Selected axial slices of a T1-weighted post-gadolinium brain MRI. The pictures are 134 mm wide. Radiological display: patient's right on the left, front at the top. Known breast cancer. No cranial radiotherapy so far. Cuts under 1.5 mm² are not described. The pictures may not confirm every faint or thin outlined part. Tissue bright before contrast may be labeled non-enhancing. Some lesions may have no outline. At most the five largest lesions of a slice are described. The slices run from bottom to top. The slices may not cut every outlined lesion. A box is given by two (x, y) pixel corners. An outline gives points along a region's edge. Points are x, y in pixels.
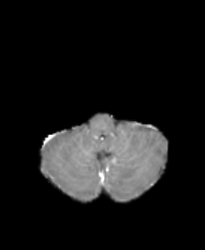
Slice 1: Poorly enhancing lesion in the left medial cerebellum, 5 × 4 mm, outline (114, 158) (117, 159) (116, 165) (113, 165) (110, 162) (110, 159).
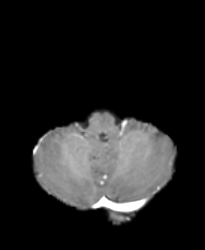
Slice 2: No metastasis is outlined at this level.
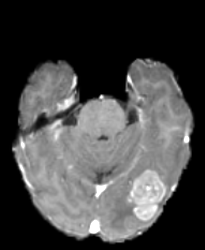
Slice 3: Metastasis near the tentorium on the left, 35 × 27 mm.
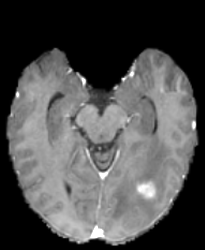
Slice 4: Enhancing mass near the tentorium on the left, 15 × 13 mm.
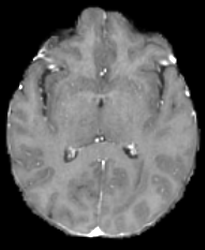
Slice 5: No metastasis recorded here.
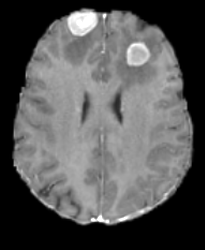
Slice 6: Enhancing lesion in the right frontal lobe, 23 × 17 mm; enhancing mass in the left frontal lobe, 18 × 16 mm.
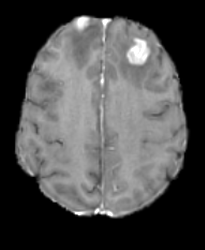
Slice 7: Enhancing mass in the right frontal lobe, 12 × 10 mm; enhancing lesion in the left frontal lobe, 19 × 17 mm.
Four metastases are outlined on this exam, with a total volume of 18 mL. The largest by volume lies near the tentorium on the left and measures 35 × 27 mm.